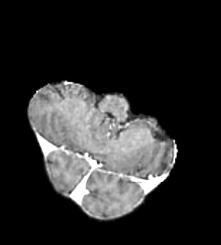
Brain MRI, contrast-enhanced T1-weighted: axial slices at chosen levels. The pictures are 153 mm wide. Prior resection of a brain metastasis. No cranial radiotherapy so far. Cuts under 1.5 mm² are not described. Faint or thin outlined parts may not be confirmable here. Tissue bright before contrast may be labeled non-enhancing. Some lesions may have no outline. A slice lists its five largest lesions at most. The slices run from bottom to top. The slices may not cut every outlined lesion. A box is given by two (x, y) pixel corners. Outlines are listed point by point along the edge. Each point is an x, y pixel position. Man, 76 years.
Slice 1: No metastasis recorded here.
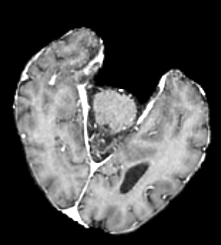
Slice 2: No metastasis recorded here.
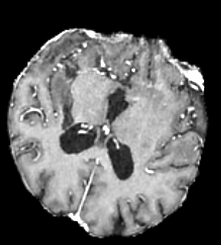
Slice 3: Enhancement along the surgical cavity in the right cerebral hemisphere, 6 × 3 mm, box (68, 62)-(75, 68); surgical cavity in the right cerebral hemisphere, 17 × 15 mm.
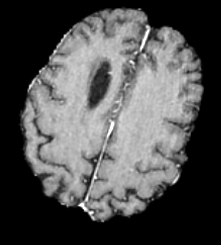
Slice 4: No metastasis is outlined at this level.
Findings: Surgical cavity in the right cerebral hemisphere, 18 × 15 mm, with 0.12 mL of enhancing tissue at its margin.